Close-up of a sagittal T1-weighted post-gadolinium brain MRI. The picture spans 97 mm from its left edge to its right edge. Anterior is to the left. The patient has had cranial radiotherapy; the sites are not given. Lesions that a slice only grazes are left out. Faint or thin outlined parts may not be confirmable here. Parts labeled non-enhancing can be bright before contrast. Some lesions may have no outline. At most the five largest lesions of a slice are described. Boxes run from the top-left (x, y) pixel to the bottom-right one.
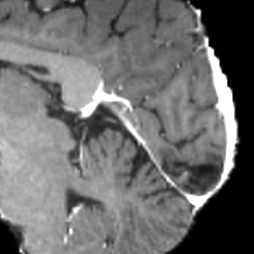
A resection cavity of 22 × 16 mm lies near the tentorium on the left. Position: box (168, 154) to (224, 194).